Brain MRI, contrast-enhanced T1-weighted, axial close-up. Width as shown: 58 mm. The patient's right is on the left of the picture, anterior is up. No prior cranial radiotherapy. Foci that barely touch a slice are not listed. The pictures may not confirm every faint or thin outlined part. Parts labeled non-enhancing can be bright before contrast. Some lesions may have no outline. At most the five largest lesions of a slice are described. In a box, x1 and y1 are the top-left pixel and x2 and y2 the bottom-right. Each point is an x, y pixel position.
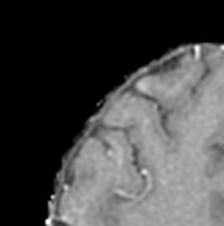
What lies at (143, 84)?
An enhancing nodule in the right frontal lobe measures 4 mm.
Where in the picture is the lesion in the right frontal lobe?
Box x1=135 y1=78 x2=149 y2=92.